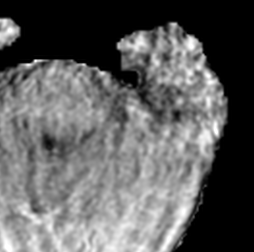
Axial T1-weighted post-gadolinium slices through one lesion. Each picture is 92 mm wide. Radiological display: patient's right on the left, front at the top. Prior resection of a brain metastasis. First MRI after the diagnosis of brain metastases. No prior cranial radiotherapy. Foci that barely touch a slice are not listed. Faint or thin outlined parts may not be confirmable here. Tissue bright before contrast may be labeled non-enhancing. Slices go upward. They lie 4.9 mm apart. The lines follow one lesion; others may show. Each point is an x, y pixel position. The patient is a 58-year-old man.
Slice 1: the lesion has no outline here.
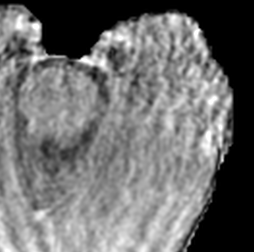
Slice 2: 12 × 6 mm, (203, 88).
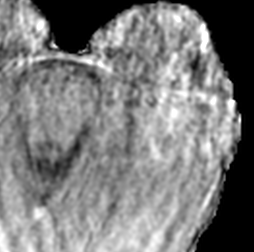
Slice 3: 35 × 23 mm in five parts, largest parts at (160, 156) and (178, 106) and (171, 74).
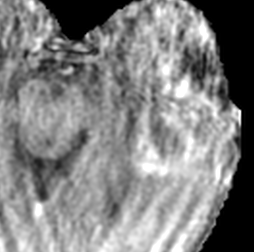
Slice 4: 38 × 29 mm, with a non-enhancing core, (170, 143).
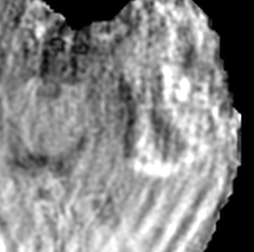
Slice 5: 39 × 32 mm, with a non-enhancing core, (172, 136).
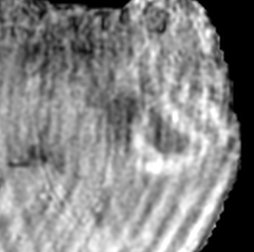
Slice 6: 41 × 36 mm, with a non-enhancing core, (171, 135).
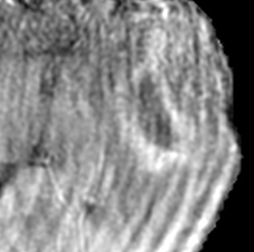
Slice 7: 46 × 30 mm in two parts, with a non-enhancing core, parts at (162, 135) and (202, 113).
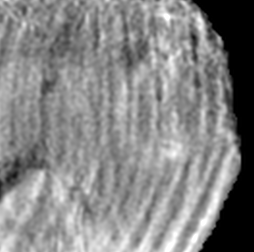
Slice 8: 39 × 29 mm, with a non-enhancing core, (150, 94).
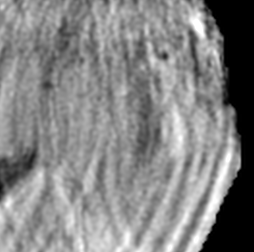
Slice 9: 36 mm long and up to 9 mm thick, (174, 129).
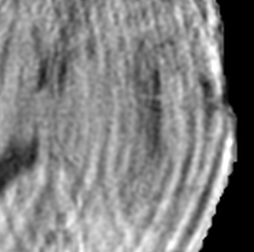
Slice 10: the lesion has no outline here.
The images show enhancement along the surgical cavity in the left cerebral hemisphere. It extends over 46 mm in the axial plane and 40 mm in height; volume 19 mL. The non-enhancing core makes up 26% of its volume.